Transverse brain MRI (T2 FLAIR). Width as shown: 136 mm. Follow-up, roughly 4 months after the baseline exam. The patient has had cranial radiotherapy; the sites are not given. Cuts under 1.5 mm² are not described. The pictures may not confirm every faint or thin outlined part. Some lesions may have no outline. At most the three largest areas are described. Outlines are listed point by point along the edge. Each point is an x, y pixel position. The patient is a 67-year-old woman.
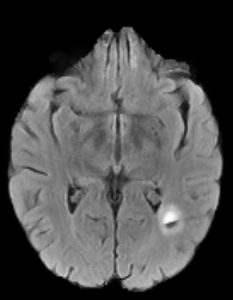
Findings: Bright signal of 20 × 16 mm, edema or treatment change, lies around a 10 × 8 mm lesion in the left cerebral hemisphere. Extent of the bright signal: outline 172,203 176,204 183,212 183,219 181,220 183,221 183,228 179,232 170,233 165,236 160,231 159,218 157,213 162,204, leaving out outline 169,208 173,208 177,211 177,219 179,220 179,223 175,227 168,227 167,222 165,221 165,212.
Impression: Perilesional edema or treatment change.